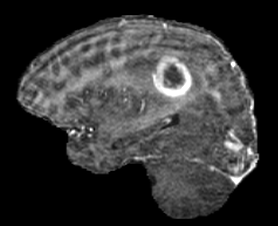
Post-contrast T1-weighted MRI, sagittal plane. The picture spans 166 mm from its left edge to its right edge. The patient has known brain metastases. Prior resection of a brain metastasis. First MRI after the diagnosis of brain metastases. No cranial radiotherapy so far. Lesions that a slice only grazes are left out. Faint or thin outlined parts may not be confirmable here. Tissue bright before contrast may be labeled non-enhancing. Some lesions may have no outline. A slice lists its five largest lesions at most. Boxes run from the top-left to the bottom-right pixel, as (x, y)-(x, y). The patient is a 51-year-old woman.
{"cavity": "in the right parieto-occipital region, 25 × 24 mm; box (222, 131)-(259, 172)", "lesion 1": "lesion in the right frontoparietal region, 34 × 25 mm, with a part labeled non-enhancing; box (152, 49)-(195, 102)", "lesion 2": "enhancement along the surgical cavity in the right parieto-occipital region, 5 mm; box (227, 131)-(234, 135)"}